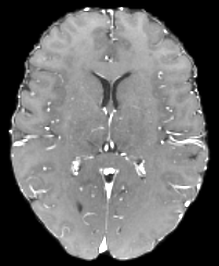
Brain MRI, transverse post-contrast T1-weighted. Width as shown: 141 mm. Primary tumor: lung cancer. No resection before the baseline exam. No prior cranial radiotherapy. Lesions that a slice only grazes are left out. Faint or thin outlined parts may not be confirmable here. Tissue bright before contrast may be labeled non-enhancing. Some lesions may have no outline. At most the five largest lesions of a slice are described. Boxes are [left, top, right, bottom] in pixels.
{"lesion 1": "enhancing metastasis in the paramedian frontal region, 2 mm; box [107, 20, 110, 23]", "lesion 2": "poorly enhancing lesion in the left frontal lobe, 3 mm; box [142, 34, 146, 37]"}